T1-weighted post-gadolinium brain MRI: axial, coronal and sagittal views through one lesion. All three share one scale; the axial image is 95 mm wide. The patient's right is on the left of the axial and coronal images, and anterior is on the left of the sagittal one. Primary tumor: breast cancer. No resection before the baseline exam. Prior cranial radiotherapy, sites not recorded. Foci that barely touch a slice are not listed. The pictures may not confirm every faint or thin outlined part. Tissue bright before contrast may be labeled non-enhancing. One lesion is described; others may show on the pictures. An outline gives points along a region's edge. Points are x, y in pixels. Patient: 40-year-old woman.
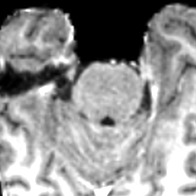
Axial: 15 × 7 mm, outline (133, 134) (133, 138) (129, 141) (126, 150) (122, 153) (122, 160) (118, 161) (117, 156) (111, 154) (114, 149) (114, 144) (124, 142).
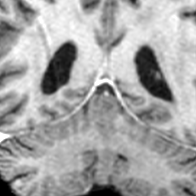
Coronal: 6 × 5 mm, faint, outline (117, 116) (122, 116) (125, 124) (116, 128) (114, 127) (114, 120).
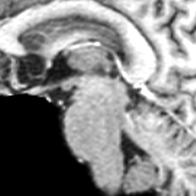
Sagittal: 10 × 6 mm, outline (148, 116) (155, 116) (156, 122) (158, 119) (163, 119) (164, 122) (160, 125) (153, 125) (152, 127) (148, 128) (143, 124) (148, 118).
Findings: There is an enhancing metastasis in the left cerebellar hemisphere. Overall size: 15 × 7 mm axially, 6 mm craniocaudally; volume 0.16 mL.